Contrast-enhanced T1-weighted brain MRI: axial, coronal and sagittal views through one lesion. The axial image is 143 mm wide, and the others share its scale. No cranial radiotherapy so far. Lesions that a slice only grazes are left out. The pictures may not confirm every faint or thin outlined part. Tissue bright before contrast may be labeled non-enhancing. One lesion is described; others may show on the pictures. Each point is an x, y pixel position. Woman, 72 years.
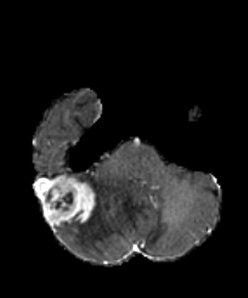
Axial: 32 × 32 mm, (65, 200).
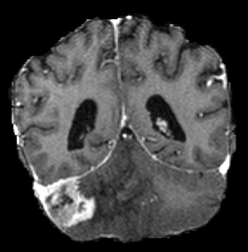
Coronal: 33 × 27 mm, (71, 206).
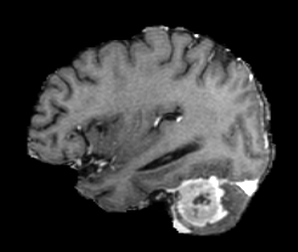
Sagittal: 33 × 29 mm, (201, 202).
The images show an enhancing metastasis near the tentorium on the right. Overall size: 32 × 32 mm axially, 27 mm craniocaudally; volume 11 mL. The non-enhancing core makes up 15% of its volume.